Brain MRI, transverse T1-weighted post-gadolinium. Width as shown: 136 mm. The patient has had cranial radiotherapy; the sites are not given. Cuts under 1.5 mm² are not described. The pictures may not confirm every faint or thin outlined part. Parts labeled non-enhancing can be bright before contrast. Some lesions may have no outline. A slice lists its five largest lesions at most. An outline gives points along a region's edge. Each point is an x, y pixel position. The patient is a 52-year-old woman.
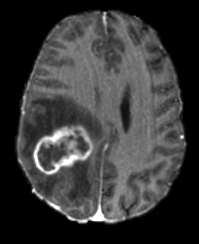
In the right cerebral hemisphere there is a ring-enhancing metastasis, 43 × 32 mm. It is ring-enhancing. Position: outline (64, 126) (85, 127) (93, 143) (92, 154) (73, 167) (52, 175) (44, 174) (35, 165) (36, 143).